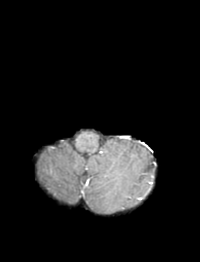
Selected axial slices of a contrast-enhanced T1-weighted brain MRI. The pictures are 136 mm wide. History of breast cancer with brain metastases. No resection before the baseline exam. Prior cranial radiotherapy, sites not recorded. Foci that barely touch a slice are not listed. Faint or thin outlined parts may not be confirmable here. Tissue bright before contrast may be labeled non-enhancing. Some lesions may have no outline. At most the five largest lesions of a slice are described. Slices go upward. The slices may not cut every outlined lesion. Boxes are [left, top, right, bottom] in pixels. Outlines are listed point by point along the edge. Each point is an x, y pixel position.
Slice 1: No lesion marked on this slice.
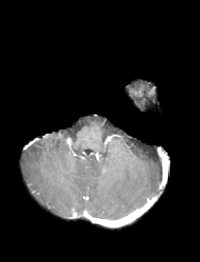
Slice 2: Enhancing nodule in the right medial cerebellum, 7 × 4 mm, (74, 214).
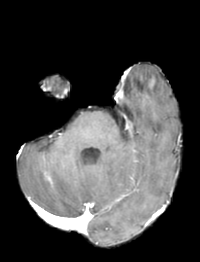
Slice 3: Metastatic lesion in the right cerebellar hemisphere, 11 × 5 mm, (47, 176).
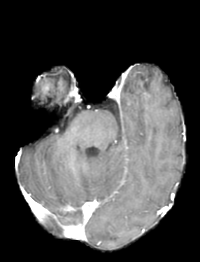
Slice 4: Faint lesion in the left temporal lobe, 4 mm, (128, 103).
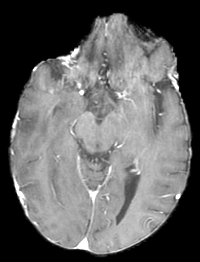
Slice 5: No metastasis is outlined at this level.
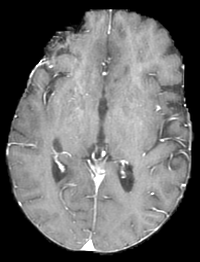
Slice 6: No metastasis is outlined at this level.
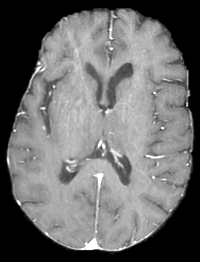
Slice 7: Enhancing metastasis in the right temporal lobe, 4 mm, (43, 127).
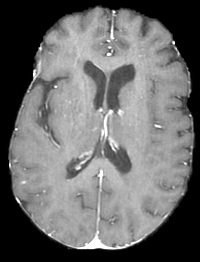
Slice 8: Enhancing nodule in the right temporoparietal region, 5 × 3 mm, (24, 181).
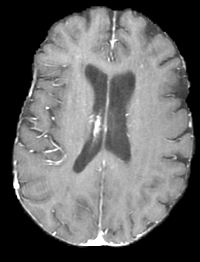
Slice 9: Poorly enhancing lesion in the right frontal lobe, 3 mm, (66, 23).
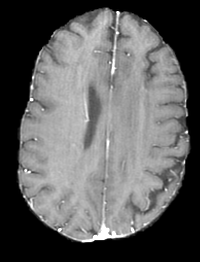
Slice 10: No metastasis recorded here.
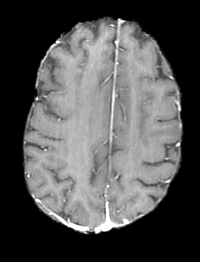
Slice 11: No lesion marked on this slice.
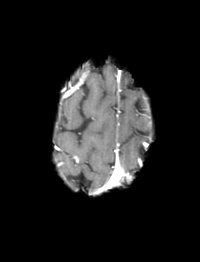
Slice 12: Metastasis in the right frontoparietal region, 6 × 4 mm, (75, 157).
- The exam shows seven outlined metastases, 0.36 mL in all.
- The largest by volume, 11 × 5 mm, is in the right cerebellar hemisphere.
- Five lie above the tentorium and two below it.